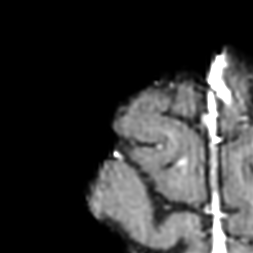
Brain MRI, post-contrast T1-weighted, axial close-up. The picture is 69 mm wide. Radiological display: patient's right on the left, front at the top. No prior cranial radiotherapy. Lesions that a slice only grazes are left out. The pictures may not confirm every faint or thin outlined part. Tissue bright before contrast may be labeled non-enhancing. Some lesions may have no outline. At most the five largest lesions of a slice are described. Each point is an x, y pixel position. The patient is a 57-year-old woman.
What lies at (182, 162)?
There is an enhancing nodule in the right frontal lobe, measuring 4 mm.
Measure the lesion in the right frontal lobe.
About 4 mm.
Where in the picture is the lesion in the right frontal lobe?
(182, 162).